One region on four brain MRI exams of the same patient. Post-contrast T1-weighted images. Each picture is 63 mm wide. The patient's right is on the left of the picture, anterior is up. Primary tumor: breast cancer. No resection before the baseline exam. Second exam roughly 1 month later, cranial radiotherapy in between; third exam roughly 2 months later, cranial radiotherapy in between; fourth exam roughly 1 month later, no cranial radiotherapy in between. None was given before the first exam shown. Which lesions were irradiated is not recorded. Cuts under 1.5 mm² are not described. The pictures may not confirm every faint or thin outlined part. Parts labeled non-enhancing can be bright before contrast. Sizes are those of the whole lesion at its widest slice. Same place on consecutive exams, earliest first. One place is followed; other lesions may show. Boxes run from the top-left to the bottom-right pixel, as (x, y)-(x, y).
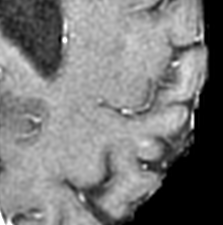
First exam: 4 mm, 0.009 mL, box (142, 140)-(149, 147).
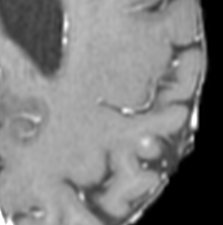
Second exam: 4 mm, 0.03 mL, faint, box (137, 138)-(149, 150).
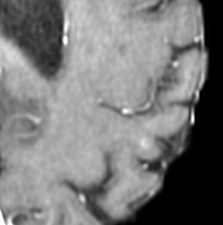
Third exam: 4 mm, 0.02 mL, box (139, 137)-(152, 149).
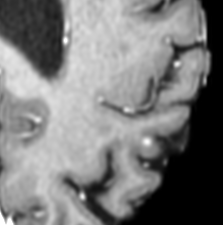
Fourth exam: 4 mm, 0.02 mL, box (142, 137)-(153, 148).
- Target: a metastasis in the left parietal lobe.
- On the second exam, it measures 4 mm, previously 4 mm (volume 0.009 to 0.03 mL).
- On the third exam, it measures 4 mm, previously 4 mm (volume 0.03 to 0.02 mL).
- On the fourth exam, it shows no clear change in size (4 mm, previously 4 mm).